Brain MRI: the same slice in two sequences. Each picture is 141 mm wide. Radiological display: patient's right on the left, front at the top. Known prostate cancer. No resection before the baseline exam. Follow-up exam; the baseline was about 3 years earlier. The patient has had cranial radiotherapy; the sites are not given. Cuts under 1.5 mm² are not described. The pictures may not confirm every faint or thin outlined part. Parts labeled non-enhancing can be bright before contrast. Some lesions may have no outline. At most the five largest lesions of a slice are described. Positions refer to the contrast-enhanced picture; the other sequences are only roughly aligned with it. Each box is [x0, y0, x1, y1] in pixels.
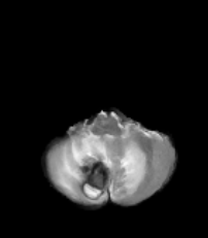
T2-weighted image.
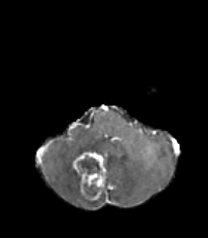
T1-weighted post-gadolinium image.
In the right cerebellar hemisphere there is a ring-enhancing metastasis, 35 × 24 mm. It is partly non-enhancing. T2/FLAIR-bright signal around it, in keeping with edema, spans 67 × 41 mm. In the picture: box [72, 151, 107, 201].